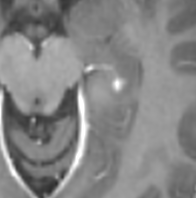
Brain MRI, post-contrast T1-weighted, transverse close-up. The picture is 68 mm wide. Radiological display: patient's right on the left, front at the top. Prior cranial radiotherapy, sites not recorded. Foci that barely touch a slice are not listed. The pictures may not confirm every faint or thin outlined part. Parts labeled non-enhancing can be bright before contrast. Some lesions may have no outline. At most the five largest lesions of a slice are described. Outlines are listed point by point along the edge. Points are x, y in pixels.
An enhancing metastasis, 6 × 5 mm, lies in the left cerebral hemisphere. Location in the picture: outline 113,77 125,78 121,91 111,89.